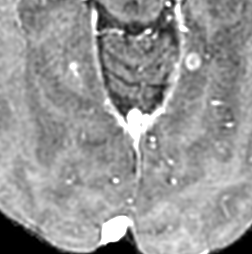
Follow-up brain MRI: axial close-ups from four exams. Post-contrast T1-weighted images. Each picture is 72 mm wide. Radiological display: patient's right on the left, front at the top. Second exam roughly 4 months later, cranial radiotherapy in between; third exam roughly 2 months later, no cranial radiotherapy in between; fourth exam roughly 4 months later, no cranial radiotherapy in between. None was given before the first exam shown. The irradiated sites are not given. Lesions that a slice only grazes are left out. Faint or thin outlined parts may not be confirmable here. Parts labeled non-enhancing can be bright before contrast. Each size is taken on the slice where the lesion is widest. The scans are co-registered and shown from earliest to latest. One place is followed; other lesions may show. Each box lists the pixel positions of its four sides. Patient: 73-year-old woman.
First exam: 6 × 6 mm, 0.08 mL, box left=185, top=53, right=202, bottom=73.
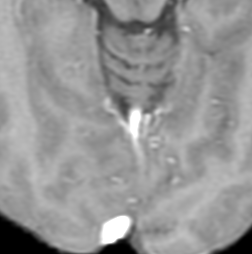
Second exam: no lesion outlined at this place.
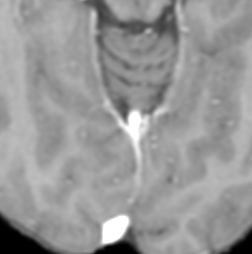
Third exam: no lesion outlined at this place.
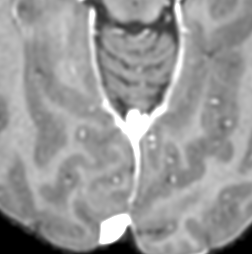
Fourth exam: no lesion outlined at this place.
- Target: a lesion near the tentorium on the left.
- On the second exam, it has no outline now; it measured 6 mm.
- On the third exam, it still has no outline.
- On the fourth exam, it still has no outline.